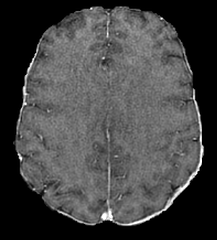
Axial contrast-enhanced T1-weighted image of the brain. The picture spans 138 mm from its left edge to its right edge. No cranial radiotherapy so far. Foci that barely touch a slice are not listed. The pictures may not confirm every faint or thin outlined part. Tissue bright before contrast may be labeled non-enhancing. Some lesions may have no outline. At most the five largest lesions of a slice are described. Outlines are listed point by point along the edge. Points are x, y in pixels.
{"outlined lesions": 3, "lesion 1": "plaque-like enhancing deposit over the right frontotemporal region, 63 mm long and up to 4 mm thick; outline (40, 38) (43, 38) (43, 41) (41, 42) (40, 48) (37, 53) (38, 56) (32, 65) (31, 67) (32, 70) (30, 72) (28, 79) (27, 85) (28, 95) (25, 100) (28, 105) (25, 106) (22, 110) (22, 117) (20, 120) (20, 133) (16, 134) (16, 124) (20, 118) (20, 110) (23, 103) (22, 89) (24, 85) (24, 76) (27, 73) (27, 69) (30, 66) (32, 58) (35, 55)", "lesion 2": "sheet-like enhancing lesion over the right parieto-occipital region, 35 mm long and up to 3 mm thick; outline (46, 201) (49, 201) (55, 207) (59, 208) (66, 213) (73, 215) (75, 218) (78, 218) (87, 223) (96, 223) (96, 225) (90, 226) (83, 223) (78, 223) (66, 215) (58, 213) (50, 207) (47, 207) (45, 205)", "lesion 3": "plaque-like enhancing deposit over the left cerebral hemisphere, 124 mm from end to end in two parts; parts at (167, 205) and outline (180, 40) (182, 44) (185, 48) (185, 53) (188, 58) (188, 62) (190, 65) (190, 69) (193, 72) (193, 75) (190, 73) (187, 67) (187, 65) (185, 63) (185, 58) (182, 52) (182, 46) (180, 44)"}